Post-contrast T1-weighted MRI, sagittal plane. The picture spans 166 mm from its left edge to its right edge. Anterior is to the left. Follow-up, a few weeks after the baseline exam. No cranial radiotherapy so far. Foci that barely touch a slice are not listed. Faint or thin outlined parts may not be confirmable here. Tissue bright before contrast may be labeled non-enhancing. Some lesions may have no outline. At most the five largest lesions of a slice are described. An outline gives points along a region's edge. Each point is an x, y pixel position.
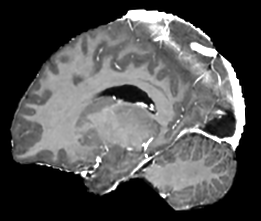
- There is a surgical cavity near the tentorium on the right, 23 × 16 mm on this slice. Position: outline 232,114 238,119 238,129 232,138 218,140 204,132 204,126 210,119.